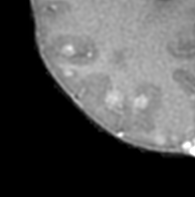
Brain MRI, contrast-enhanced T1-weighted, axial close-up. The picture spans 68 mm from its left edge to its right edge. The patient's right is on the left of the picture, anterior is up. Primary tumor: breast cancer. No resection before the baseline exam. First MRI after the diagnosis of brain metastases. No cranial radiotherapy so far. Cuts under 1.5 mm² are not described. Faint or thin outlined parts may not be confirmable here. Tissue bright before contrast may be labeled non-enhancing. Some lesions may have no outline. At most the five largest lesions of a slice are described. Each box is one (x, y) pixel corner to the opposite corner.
An enhancing lesion in the right parietal lobe measures 4 mm. Location in the picture: box (64, 46) to (74, 56). There is a metastasis in the right parietal lobe, measuring 2 mm. Location in the picture: box (65, 72) to (72, 76). A faint lesion in the right parieto-occipital region measures 7 × 6 mm. Position: box (104, 90) to (124, 106). An enhancing metastasis, 6 × 5 mm, lies in the right parieto-occipital region. Location in the picture: box (132, 95) to (148, 110). An enhancing metastasis in the right parieto-occipital region measures 4 mm. In the picture: box (155, 134) to (164, 144).